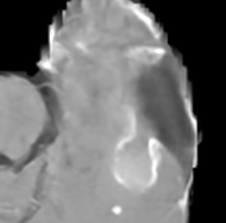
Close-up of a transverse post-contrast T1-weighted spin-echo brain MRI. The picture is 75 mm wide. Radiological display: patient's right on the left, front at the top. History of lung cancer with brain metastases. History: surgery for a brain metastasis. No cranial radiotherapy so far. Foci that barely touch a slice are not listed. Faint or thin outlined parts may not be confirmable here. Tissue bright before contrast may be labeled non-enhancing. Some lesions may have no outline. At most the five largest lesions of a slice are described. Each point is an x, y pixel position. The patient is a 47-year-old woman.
{"cavity": "in the left temporal lobe, 46 × 27 mm; (153, 98)", "lesion 1": "enhancing tissue at the cavity margin in the left temporal lobe, 48 × 20 mm in five parts; largest parts at (116, 157) and (155, 53) and (156, 162)", "lesion 2": "metastasis in the left temporal lobe, 5 × 4 mm, with a part labeled non-enhancing; (118, 203)"}